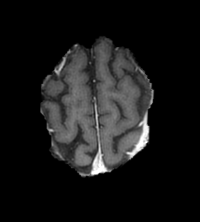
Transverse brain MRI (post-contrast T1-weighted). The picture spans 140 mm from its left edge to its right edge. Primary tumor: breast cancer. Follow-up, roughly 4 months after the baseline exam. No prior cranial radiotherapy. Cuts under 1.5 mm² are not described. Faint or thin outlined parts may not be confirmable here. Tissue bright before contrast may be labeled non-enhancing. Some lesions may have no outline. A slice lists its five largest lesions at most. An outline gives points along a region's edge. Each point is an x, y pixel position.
- A thin, surface-based enhancing metastasis over the left frontoparietal region measures 35 mm long and up to 6 mm thick. Location in the picture: outline 146,112 148,113 147,124 149,126 149,140 146,146 130,159 130,154 136,145 138,144 143,132 143,120.